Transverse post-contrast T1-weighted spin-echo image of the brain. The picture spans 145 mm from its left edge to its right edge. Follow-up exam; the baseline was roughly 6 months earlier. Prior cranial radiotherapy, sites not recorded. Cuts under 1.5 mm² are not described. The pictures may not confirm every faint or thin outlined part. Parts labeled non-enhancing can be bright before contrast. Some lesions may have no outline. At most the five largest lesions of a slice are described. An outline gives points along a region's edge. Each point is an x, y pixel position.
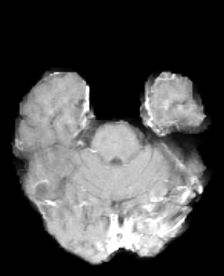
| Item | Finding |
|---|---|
| Cavity | in the right temporal lobe, 9 × 8 mm; outline 40,183 44,183 44,185 46,188 44,189 46,192 44,194 37,195 36,192 33,188 |
| Lesion 1 | enhancement along the surgical cavity in the right temporal lobe, 12 mm long and up to 4 mm thick, faint; outline 44,179 50,182 50,187 47,190 44,190 45,187 43,184 40,184 32,189 34,183 |